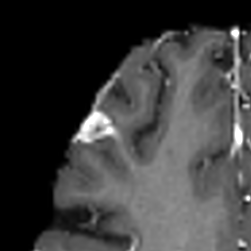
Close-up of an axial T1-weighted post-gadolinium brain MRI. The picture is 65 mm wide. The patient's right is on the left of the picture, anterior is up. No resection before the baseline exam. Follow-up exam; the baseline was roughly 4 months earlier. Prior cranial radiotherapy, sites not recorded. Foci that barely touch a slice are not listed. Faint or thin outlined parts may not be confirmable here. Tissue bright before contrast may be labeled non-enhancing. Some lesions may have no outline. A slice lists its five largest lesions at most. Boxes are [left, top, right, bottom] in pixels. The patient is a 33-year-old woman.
Findings: In the right frontal lobe there is a metastasis, 10 × 8 mm. Position: box [80, 112, 115, 142].
Impression: Enhancing metastasis in the right frontal lobe.